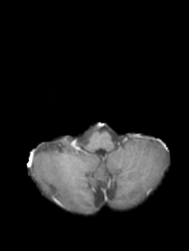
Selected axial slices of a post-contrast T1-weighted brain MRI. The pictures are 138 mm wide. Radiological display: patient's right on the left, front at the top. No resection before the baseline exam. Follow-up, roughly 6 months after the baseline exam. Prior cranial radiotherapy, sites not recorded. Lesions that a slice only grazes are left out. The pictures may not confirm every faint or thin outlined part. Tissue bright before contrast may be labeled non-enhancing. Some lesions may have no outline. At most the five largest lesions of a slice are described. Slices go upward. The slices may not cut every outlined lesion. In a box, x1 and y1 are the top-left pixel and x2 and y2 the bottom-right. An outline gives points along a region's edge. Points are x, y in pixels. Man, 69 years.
Slice 1: No metastasis is outlined at this level.
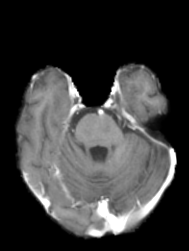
Slice 2: No metastasis is outlined at this level.
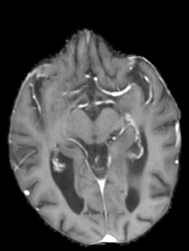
Slice 3: No metastasis is outlined at this level.
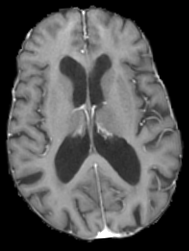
Slice 4: No lesion marked on this slice.
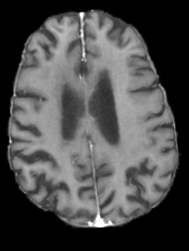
Slice 5: No metastasis recorded here.
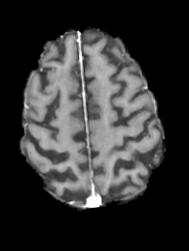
Slice 6: No metastasis recorded here.
No enhancing metastasis is recorded on this study.